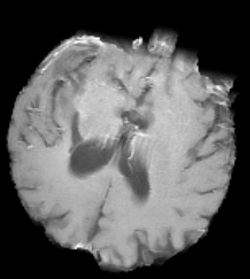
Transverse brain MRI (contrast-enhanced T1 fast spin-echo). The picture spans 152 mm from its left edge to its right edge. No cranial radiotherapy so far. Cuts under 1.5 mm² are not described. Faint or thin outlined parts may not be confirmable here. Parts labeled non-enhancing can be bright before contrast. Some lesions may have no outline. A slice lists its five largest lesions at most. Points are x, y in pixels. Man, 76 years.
- A resection cavity of 18 × 14 mm lies in the right cerebral hemisphere. Position: (77, 85).
- Enhancing tissue at the cavity margin in the right cerebral hemisphere measures 8 × 4 mm. Its enhancement is faint at this level. Position: (74, 72).